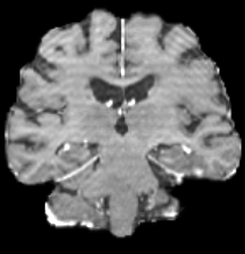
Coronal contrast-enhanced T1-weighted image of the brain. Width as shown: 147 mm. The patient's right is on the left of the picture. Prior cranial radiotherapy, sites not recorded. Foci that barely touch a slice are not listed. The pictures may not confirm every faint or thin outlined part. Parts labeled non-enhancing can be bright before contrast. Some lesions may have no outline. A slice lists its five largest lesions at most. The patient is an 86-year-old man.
An enhancing lesion in the left temporal lobe measures 9 × 7 mm.